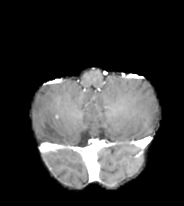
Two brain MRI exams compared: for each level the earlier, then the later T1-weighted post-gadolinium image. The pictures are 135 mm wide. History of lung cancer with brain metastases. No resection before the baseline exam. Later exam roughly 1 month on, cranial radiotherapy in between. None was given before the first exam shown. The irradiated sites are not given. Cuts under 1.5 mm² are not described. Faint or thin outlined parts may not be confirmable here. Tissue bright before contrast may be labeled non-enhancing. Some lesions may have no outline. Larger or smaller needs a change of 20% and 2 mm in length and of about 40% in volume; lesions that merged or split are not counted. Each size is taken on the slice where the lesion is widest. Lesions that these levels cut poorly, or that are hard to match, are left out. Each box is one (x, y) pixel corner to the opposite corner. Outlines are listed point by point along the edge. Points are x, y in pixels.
Level 1, earlier: lesion in the right cerebellar hemisphere, 4 mm, faint, box (54, 114) to (59, 119).
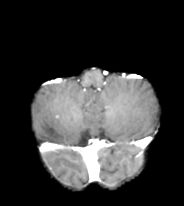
Level 1, later: the lesion in the right cerebellar hemisphere shows no clear change in size (4 mm, previously 4 mm), box (54, 114) to (59, 119).
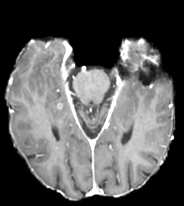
Level 2, earlier: lesion in the right temporal lobe, 6 mm, outline 58,102 62,102 64,105 63,109 61,110 58,110 56,107.
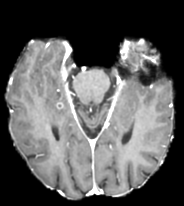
Level 2, later: the lesion in the right temporal lobe measures 8 mm, previously 6 mm (volume 0.10 to 0.12 mL), outline 57,102 63,102 64,103 64,109 57,109 54,104.
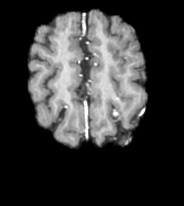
Level 3, earlier: lesion in the left frontal lobe, 9 mm, faint.
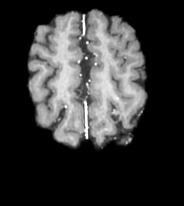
Level 3, later: the lesion in the left frontal lobe measures 11 mm against 9 mm before (volume 0.23 to 0.36 mL).
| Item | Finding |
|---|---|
| Outlined metastases | 3 earlier, 3 later |
| Their volume | 0.36 to 0.51 mL |
| Changes | one stable |